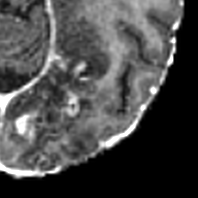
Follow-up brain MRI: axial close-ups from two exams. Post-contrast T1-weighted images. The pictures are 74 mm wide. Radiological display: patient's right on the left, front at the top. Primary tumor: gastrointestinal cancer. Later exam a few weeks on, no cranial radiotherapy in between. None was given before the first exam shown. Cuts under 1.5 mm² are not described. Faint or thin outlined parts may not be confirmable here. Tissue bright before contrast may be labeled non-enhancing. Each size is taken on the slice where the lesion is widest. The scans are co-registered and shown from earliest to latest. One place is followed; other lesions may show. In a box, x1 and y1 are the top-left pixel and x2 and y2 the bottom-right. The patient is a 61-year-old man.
First exam: surgical cavity.
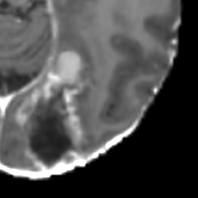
Second exam: 4 mm, 0.02 mL, box x1=74 y1=132 x2=80 y2=142.
The images follow enhancement along the surgical cavity near the tentorium on the left. On the second exam, it has newly appeared (4 mm).